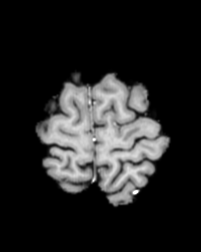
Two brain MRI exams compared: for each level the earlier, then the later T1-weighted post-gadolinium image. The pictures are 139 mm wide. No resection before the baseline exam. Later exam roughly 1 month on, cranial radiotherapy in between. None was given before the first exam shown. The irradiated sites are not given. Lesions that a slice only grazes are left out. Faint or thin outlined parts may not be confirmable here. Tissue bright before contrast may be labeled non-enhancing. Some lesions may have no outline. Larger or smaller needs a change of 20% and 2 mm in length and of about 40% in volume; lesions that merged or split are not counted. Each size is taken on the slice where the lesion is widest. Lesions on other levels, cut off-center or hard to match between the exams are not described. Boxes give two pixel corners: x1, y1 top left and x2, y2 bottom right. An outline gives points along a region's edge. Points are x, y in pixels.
Level 1, earlier: lesion in the left frontal lobe, 3 mm, faint, box x1=113 y1=122 x2=116 y2=125.
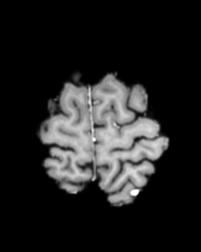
Level 1, later: the lesion in the left frontal lobe measures 5 mm against 3 mm before (volume 0.007 to 0.01 mL), box x1=114 y1=122 x2=117 y2=127.
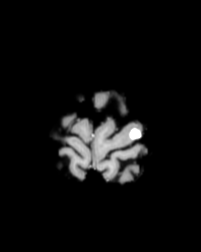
Level 2, earlier: lesion in the left frontoparietal region, 10 mm, outline 134,128 139,128 142,135 137,140 130,139 130,132.
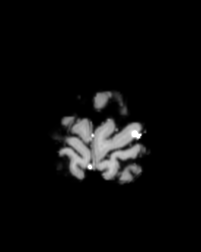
Level 2, later: the lesion in the left frontoparietal region decreased from 10 to 6 mm, outline 135,130 139,134 136,138 132,138 132,131.
- Among the lesions described: one smaller.